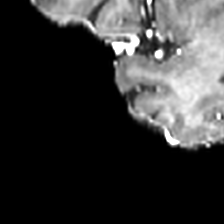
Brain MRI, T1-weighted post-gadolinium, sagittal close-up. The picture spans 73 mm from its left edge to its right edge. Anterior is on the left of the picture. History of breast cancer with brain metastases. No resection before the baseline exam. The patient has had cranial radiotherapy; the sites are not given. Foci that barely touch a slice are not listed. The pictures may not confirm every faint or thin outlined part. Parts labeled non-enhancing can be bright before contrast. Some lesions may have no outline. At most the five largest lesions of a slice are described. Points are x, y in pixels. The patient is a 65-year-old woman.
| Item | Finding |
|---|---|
| Lesion 1 | enhancing metastasis in the left temporal lobe, 4 mm; (171, 119) |